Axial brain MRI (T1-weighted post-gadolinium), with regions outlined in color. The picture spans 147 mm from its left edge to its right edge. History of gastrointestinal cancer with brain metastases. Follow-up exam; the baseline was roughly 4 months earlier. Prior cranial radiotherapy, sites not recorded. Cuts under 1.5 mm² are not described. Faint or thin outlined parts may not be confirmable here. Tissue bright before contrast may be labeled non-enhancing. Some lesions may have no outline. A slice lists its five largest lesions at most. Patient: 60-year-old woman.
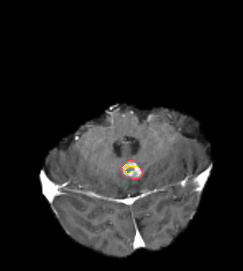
Red: tumor; yellow: non-enhancing core.
{"lesion 1": "enhancing lesion in the cerebellum near the midline, 14 × 11 mm, non-enhancing center"}